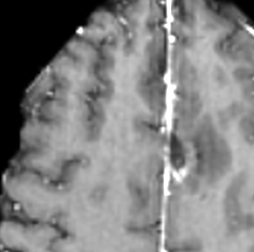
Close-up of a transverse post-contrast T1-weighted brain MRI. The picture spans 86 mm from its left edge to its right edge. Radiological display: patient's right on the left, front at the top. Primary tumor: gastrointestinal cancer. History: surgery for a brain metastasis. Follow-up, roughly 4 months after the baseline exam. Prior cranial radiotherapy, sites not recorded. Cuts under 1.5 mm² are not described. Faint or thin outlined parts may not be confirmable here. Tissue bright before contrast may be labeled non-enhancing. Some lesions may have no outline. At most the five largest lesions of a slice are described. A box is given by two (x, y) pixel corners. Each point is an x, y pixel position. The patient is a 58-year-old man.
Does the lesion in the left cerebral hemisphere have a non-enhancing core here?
No non-enhancing core is outlined in it.
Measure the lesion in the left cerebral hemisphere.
About 12 mm long and up to 4 mm thick.
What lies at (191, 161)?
There is enhancing tissue at the cavity margin in the left cerebral hemisphere, measuring 12 mm long and up to 4 mm thick.